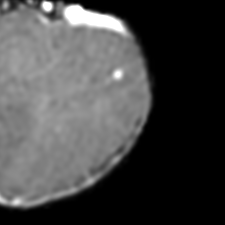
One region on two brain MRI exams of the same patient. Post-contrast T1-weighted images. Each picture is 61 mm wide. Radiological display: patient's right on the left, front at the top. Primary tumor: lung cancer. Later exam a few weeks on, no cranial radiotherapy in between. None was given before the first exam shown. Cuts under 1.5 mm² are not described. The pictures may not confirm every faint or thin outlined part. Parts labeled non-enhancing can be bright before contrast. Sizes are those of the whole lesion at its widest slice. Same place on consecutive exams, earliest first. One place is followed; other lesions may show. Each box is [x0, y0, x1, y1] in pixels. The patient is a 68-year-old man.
First exam: 4 mm, 0.03 mL, box [110, 69, 125, 82].
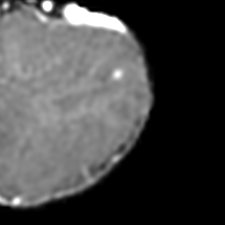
Second exam: 4 mm, 0.03 mL, box [110, 66, 125, 80].
A metastasis in the left cerebellar hemisphere is followed. On the second exam, it measures about the same, 4 mm.